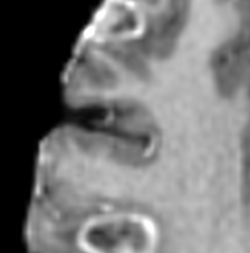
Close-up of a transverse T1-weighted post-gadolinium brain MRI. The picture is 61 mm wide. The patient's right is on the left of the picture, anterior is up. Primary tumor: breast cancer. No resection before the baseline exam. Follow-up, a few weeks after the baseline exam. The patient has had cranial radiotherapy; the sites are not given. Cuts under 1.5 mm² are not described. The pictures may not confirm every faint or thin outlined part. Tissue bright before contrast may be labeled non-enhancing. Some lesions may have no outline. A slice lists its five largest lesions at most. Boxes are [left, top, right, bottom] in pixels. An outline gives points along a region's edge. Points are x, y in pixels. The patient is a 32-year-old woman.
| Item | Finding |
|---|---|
| Lesion 1 | enhancing nodule in the right frontal region, 3 mm; box [42, 154, 51, 164] |
| Lesion 2 | enhancing metastasis in the right frontoparietal region, 20 × 13 mm in the part shown, rim-enhancing; outline 108,204 155,218 155,252 79,252 79,223 |
| Lesion 3 | metastatic lesion in the right frontal lobe, 15 × 12 mm in the part shown, non-enhancing center; outline 105,0 135,0 143,7 146,27 141,39 95,42 87,38 |